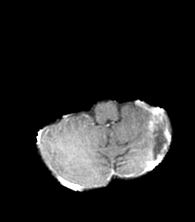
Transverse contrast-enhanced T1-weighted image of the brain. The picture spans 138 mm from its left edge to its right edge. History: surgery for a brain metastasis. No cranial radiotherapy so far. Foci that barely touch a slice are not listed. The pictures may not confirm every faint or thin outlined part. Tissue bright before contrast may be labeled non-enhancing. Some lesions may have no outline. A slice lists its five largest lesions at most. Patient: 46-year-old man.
- There is a surgical cavity in the left cerebellar hemisphere, 29 × 11 mm on this slice.
- In the left cerebellar hemisphere there is enhancement along the surgical cavity, 16 × 10 mm.